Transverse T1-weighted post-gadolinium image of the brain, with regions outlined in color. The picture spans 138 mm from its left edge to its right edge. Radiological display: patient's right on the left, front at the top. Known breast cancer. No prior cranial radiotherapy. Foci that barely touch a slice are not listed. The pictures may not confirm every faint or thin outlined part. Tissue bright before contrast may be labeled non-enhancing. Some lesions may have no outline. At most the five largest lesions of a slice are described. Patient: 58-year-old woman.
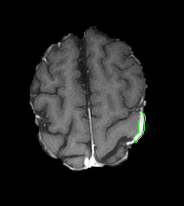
Green: tumor.
- Over the left frontoparietal region there is a plaque-like enhancing deposit, 23 mm long and up to 5 mm thick.